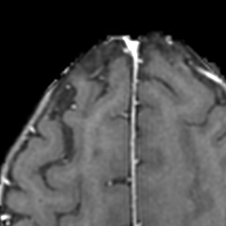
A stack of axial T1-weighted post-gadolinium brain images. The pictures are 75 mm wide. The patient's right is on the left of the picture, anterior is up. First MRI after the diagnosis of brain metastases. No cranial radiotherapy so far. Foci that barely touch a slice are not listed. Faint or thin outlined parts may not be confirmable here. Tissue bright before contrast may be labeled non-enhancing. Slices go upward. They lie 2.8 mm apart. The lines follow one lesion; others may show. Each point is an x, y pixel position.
Slice 1: the lesion has no outline here.
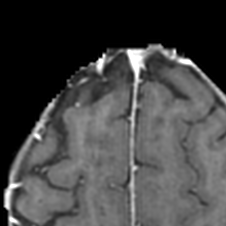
Slice 2: 26 mm from end to end in two parts, parts at (99, 66) and (153, 48).
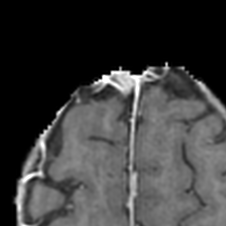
Slice 3: 27 mm from end to end in two parts, parts at (120, 80) and (151, 74).
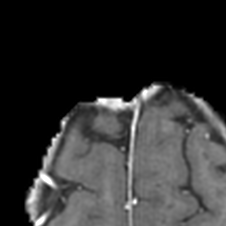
Slice 4: 23 mm long and up to 4 mm thick, (147, 93).
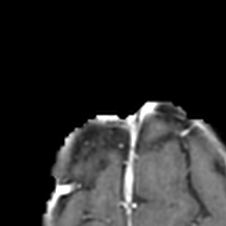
Slice 5: 27 × 8 mm, (150, 109).
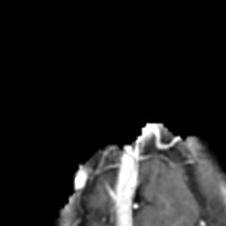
Slice 6: 12 mm long and up to 4 mm thick, (151, 129).
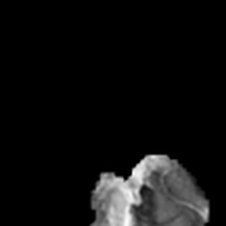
Slice 7: 13 × 7 mm, (154, 162).
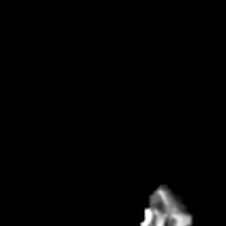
Slice 8: the lesion has no outline here.
The images show a thin, surface-based enhancing metastasis over the paramedian frontal region. It extends over 27 mm in the axial plane and 19 mm in height; volume 1.0 mL.